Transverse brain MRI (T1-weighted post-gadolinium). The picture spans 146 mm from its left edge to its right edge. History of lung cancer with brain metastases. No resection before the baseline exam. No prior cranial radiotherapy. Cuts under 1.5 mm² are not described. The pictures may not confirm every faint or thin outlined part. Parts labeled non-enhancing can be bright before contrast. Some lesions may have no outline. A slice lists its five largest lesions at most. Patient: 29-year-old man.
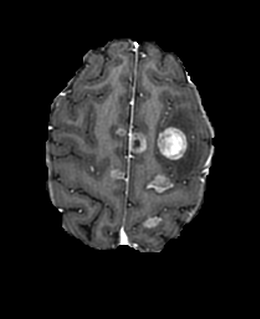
Findings: Six lesions are outlined on this slice. There is an enhancing nodule in the right frontal lobe, measuring 9 × 8 mm. A metastatic lesion, 12 × 11 mm, lies in the left frontal lobe. It has a non-enhancing center. An enhancing lesion in the left frontoparietal region measures 12 × 7 mm. A metastasis in the left frontal lobe measures 14 × 11 mm. A metastasis in the left frontal lobe measures 20 × 17 mm.
Impression: Multiple brain metastases.